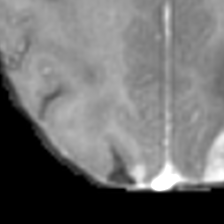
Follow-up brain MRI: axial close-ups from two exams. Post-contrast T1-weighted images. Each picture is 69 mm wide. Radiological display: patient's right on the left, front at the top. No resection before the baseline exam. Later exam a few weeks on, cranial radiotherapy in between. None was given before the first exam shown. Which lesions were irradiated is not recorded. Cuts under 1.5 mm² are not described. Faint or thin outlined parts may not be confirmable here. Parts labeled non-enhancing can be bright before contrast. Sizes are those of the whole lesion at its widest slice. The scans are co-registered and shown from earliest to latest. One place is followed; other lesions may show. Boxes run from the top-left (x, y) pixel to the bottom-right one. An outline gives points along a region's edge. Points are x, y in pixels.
First exam: 7 × 6 mm, 0.11 mL, outline 137,161 142,161 144,165 150,169 150,174 147,175 141,182 136,181 136,179 129,174 129,169 133,167.
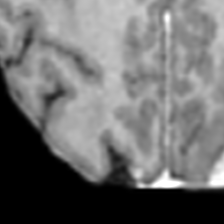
Second exam: 5 mm, 0.03 mL, box (129, 168) to (143, 177).
{"lesion": "metastasis in the right parieto-occipital region", "second exam": "measures 5 mm, previously 7 mm (volume 0.11 to 0.03 mL)"}